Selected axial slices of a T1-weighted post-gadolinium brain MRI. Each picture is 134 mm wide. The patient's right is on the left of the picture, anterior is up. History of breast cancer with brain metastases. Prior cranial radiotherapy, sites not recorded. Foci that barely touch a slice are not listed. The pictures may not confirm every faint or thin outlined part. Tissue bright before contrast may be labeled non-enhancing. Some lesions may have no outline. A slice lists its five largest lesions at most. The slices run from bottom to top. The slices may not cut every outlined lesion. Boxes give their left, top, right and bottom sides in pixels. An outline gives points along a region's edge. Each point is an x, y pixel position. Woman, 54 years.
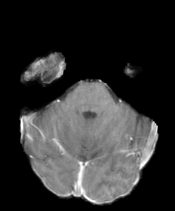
Slice 1: Thin, surface-based enhancing metastasis over the left cerebral hemisphere, 38 mm from end to end in two parts, parts at outline (116, 196) (118, 196) (119, 198) (117, 198) (114, 201) (113, 201) (110, 203) (103, 203) (102, 204) (96, 204) (95, 203) (93, 203) (92, 202) (93, 200) (96, 200) (98, 202) (101, 202) (102, 201) (111, 201) (113, 199) (114, 199) and outline (134, 180) (137, 181) (137, 184) (134, 186) (132, 191) (125, 196) (120, 196) (120, 194) (123, 194) (129, 190) (130, 187) (132, 186).
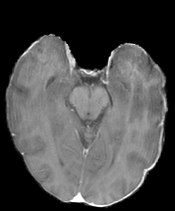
Slice 2: Plaque-like enhancing deposit over the right cerebral hemisphere, 21 mm long and up to 2 mm thick, (6, 90); sheet-like enhancing lesion over the left cerebral hemisphere, 78 mm from end to end in two parts, parts at outline (87, 203) (94, 203) (95, 204) (98, 204) (101, 207) (90, 206) (89, 205) (87, 205) and (145, 170).
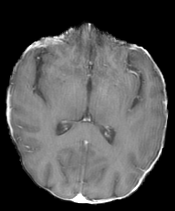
Slice 3: Plaque-like enhancing deposit over the right cerebral hemisphere, 78 mm from end to end in three parts, parts at outline (8, 86) (10, 87) (10, 109) (11, 110) (10, 120) (11, 121) (11, 126) (13, 127) (13, 132) (15, 140) (11, 134) (11, 131) (8, 127) (9, 125) (7, 124) (6, 120) (6, 96) (7, 95) (7, 87) and (15, 67) and outline (36, 41) (36, 43) (35, 43) (30, 47) (30, 45) (31, 45) (32, 43) (33, 43); sheet-like enhancing lesion over the left cerebral hemisphere, 126 mm long and up to 5 mm thick, (93, 201).
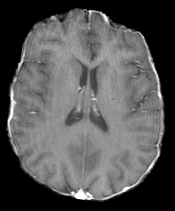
Slice 4: Plaque-like enhancing deposit over the right cerebral hemisphere, 96 mm from end to end in two parts, parts at outline (31, 30) (31, 35) (25, 46) (25, 58) (20, 67) (14, 85) (14, 116) (10, 122) (11, 138) (14, 145) (8, 137) (7, 124) (9, 119) (8, 116) (11, 110) (11, 98) (9, 96) (11, 92) (10, 84) (14, 80) (13, 77) (16, 73) (18, 63) (21, 60) (22, 47) and outline (14, 146) (18, 150) (18, 155) (14, 153); plaque-like enhancing deposit over the left cerebral hemisphere, 148 mm from end to end in four parts, largest parts at outline (91, 11) (100, 11) (102, 12) (108, 17) (108, 20) (109, 23) (106, 23) (105, 21) (103, 20) (102, 18) (102, 16) (101, 15) (99, 15) (97, 12) and outline (162, 131) (162, 141) (160, 143) (160, 157) (157, 159) (153, 167) (151, 168) (151, 171) (138, 185) (112, 198) (100, 201) (93, 198) (106, 197) (108, 195) (118, 192) (123, 187) (127, 187) (134, 184) (138, 178) (140, 178) (143, 173) (147, 170) (148, 166) (150, 165) (153, 158) (157, 154) (157, 149) (155, 147) (157, 144) (156, 143) (159, 141) (161, 136) and outline (142, 35) (148, 46) (150, 54) (153, 57) (155, 69) (157, 72) (158, 77) (160, 79) (160, 91) (162, 94) (162, 98) (163, 100) (161, 101) (156, 93) (158, 87) (153, 75) (152, 67) (148, 61) (148, 53) (144, 43) (141, 39).
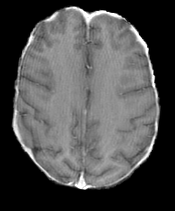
Slice 5: Plaque-like enhancing deposit over the right cerebral hemisphere, 118 mm long and up to 5 mm thick, outline (34, 27) (37, 27) (37, 31) (34, 34) (34, 41) (27, 50) (20, 70) (18, 87) (18, 126) (22, 141) (29, 148) (31, 148) (34, 157) (43, 166) (43, 168) (52, 175) (54, 180) (48, 178) (25, 152) (18, 141) (13, 128) (14, 103) (16, 94) (15, 82) (18, 75) (18, 61) (21, 56) (21, 52) (27, 45); thin, surface-based enhancing metastasis over the right frontal region, 16 mm long and up to 4 mm thick, outline (56, 12) (59, 12) (59, 14) (57, 16) (57, 18) (53, 22) (51, 22) (50, 23) (47, 23) (46, 22) (41, 23) (41, 20) (44, 18) (48, 18) (50, 17); thin, surface-based enhancing metastasis over the left cerebral hemisphere, 141 mm from end to end in three parts, parts at outline (71, 6) (76, 6) (80, 9) (83, 9) (84, 11) (86, 11) (87, 13) (80, 13) (78, 12) (79, 11) (78, 10) (73, 10) (72, 9) (69, 9) (66, 10) (65, 9) (63, 8) (65, 8) (66, 7) (70, 7) and outline (100, 10) (118, 14) (124, 17) (127, 22) (123, 20) (107, 16) (105, 14) (102, 14) (100, 16) (97, 16) (91, 20) (90, 19) (89, 15) (91, 13) and (141, 42).
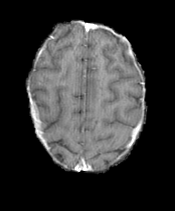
Slice 6: Plaque-like enhancing deposit over the right cerebral hemisphere, 96 mm from end to end in three parts, parts at outline (27, 86) (29, 86) (31, 91) (31, 97) (34, 99) (34, 102) (37, 105) (38, 108) (38, 117) (42, 122) (40, 127) (43, 128) (43, 136) (46, 138) (46, 141) (50, 147) (50, 152) (48, 153) (46, 148) (37, 137) (36, 130) (34, 128) (34, 122) (32, 119) (31, 110) (29, 105) and outline (47, 40) (48, 44) (41, 55) (41, 57) (39, 58) (37, 65) (34, 66) (34, 59) (37, 57) (37, 54) (43, 45) (43, 43) and (53, 158); plaque-like enhancing deposit over the left cerebral hemisphere, 107 mm from end to end in two parts, parts at outline (90, 23) (109, 27) (117, 34) (126, 37) (130, 42) (137, 60) (142, 65) (142, 69) (144, 71) (146, 88) (144, 110) (140, 104) (140, 98) (143, 97) (142, 80) (139, 72) (134, 66) (132, 58) (128, 56) (129, 47) (127, 42) (123, 42) (121, 38) (116, 37) (115, 34) (106, 29) (91, 29) (89, 26) and outline (143, 113) (143, 121) (142, 122) (142, 125) (140, 128) (139, 133) (137, 135) (137, 137) (134, 142) (132, 149) (123, 157) (120, 158) (118, 160) (117, 157) (118, 157) (119, 155) (120, 155) (121, 153) (127, 148) (128, 143) (132, 140) (132, 130) (133, 130) (134, 128) (136, 128) (137, 127) (137, 125) (139, 124) (139, 121) (142, 117).
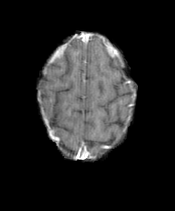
Slice 7: Plaque-like enhancing deposit over the right cerebral hemisphere, 39 mm from end to end in two parts, parts at outline (39, 96) (40, 97) (40, 106) (38, 104) (38, 101) (37, 100) (37, 97) and outline (42, 107) (44, 109) (44, 116) (48, 120) (48, 123) (52, 130) (60, 137) (61, 139) (60, 142) (52, 142) (52, 140) (48, 134) (45, 122) (43, 120) (43, 117) (40, 108); thin, surface-based enhancing metastasis over the right frontal region, 28 × 7 mm, outline (71, 38) (75, 38) (75, 41) (74, 41) (69, 46) (69, 47) (66, 49) (66, 51) (64, 53) (64, 56) (57, 61) (55, 61) (51, 64) (48, 64) (48, 59) (49, 59) (52, 55) (55, 53) (56, 50); sheet-like enhancing lesion over the left cerebral hemisphere, 29 × 9 mm, outline (98, 34) (101, 34) (102, 36) (106, 37) (108, 40) (110, 41) (120, 52) (121, 52) (121, 56) (119, 58) (121, 60) (121, 64) (119, 64) (116, 60) (112, 59) (109, 55) (109, 53) (107, 51) (107, 48) (103, 45) (102, 40) (98, 38).
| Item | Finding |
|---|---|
| Metastases | 4, total 44 mL |
| Largest by volume | 148 × 60 mm over the left cerebral hemisphere |